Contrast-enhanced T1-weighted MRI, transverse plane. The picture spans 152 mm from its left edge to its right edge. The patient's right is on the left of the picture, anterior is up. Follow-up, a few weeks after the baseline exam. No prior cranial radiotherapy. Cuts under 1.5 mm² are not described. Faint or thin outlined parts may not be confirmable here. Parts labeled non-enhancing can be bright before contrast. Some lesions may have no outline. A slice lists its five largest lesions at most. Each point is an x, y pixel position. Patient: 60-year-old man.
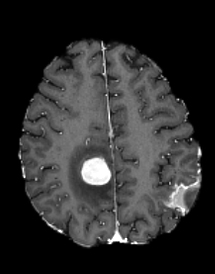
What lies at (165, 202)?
Over the left parietal region there is enhancing tissue at the cavity margin, 21 mm from end to end in three parts.